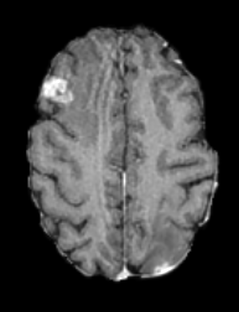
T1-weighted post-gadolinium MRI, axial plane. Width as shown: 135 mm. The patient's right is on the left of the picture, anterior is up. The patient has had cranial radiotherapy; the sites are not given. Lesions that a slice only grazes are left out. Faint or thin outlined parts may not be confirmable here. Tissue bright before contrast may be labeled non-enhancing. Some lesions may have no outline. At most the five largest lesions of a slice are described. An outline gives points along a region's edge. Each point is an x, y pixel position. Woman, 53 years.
- Two lesions are outlined on this slice.
- There is an enhancing metastasis in the right frontal lobe, measuring 20 × 16 mm. It is partly non-enhancing. Location in the picture: outline 54,75 61,75 68,80 68,89 74,93 74,100 71,103 55,103 42,95 43,81 52,78.
- An enhancing mass in the left parieto-occipital region measures 13 × 8 mm. In the picture: outline 165,262 174,265 174,268 169,273 163,274 160,277 155,277 154,266 161,265.